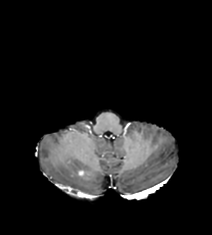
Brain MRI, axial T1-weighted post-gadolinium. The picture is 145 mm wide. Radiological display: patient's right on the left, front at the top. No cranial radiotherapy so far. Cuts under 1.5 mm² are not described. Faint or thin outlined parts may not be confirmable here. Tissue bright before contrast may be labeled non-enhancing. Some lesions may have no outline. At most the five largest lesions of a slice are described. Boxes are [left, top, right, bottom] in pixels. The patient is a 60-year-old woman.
In the right cerebellar hemisphere there is a lesion, 3 mm. It is faint on this slice. In the picture: box [70, 175, 74, 178]. An enhancing lesion, 5 mm, lies in the right cerebellar hemisphere. In the picture: box [79, 171, 85, 176].